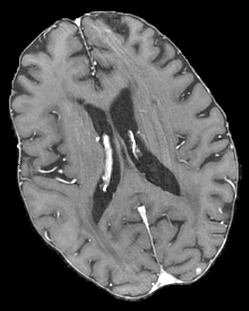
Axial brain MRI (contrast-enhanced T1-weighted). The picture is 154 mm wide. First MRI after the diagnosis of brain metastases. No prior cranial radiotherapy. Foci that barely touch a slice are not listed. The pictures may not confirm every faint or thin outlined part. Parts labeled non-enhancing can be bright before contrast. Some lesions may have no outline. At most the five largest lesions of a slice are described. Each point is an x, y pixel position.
Findings: In the left occipital lobe there is an enhancing metastasis, 5 mm. In the picture: (198, 271).
Impression: Enhancing lesion in the left occipital lobe.